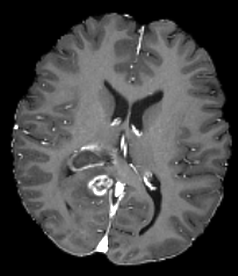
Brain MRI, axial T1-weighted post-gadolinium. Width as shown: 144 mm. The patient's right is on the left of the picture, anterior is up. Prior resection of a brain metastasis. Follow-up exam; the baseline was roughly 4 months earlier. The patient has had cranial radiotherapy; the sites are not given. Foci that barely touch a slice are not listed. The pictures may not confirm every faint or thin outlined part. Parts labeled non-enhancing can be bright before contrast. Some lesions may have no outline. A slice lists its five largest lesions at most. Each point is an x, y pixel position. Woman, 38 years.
{"cavity": "in the right cerebral hemisphere, 22 × 10 mm; parts at (87, 157) and (97, 181)", "cavity 2": "in the right cerebral hemisphere, 10 × 7 mm; (95, 171)", "lesion 1": "enhancement along the surgical cavity in the right cerebral hemisphere, 32 × 30 mm in two parts; parts at (97, 149) and (105, 180)"}